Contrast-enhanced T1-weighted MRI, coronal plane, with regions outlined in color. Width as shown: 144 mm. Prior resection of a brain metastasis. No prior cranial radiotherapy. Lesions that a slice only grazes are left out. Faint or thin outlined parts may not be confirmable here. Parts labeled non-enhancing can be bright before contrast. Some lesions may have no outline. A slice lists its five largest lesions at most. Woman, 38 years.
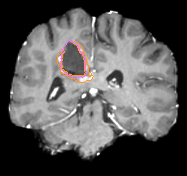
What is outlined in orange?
Enhancing tissue at the cavity margin, 32 × 23 mm in four parts, lies in the right cerebral hemisphere.
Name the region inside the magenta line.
Postoperative cavity in the right cerebral hemisphere, 30 × 20 mm.